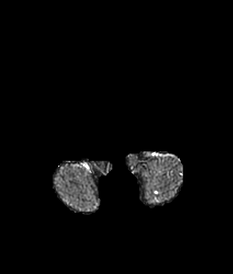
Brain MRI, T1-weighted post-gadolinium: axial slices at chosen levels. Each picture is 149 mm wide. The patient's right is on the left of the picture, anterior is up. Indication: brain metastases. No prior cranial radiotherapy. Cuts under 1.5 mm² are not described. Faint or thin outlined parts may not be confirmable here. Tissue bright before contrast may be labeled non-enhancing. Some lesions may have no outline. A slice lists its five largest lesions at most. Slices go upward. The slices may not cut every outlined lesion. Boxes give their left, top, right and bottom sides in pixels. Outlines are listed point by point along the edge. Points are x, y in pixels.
Slice 1: Enhancing metastasis in the left cerebellar hemisphere, 4 mm.
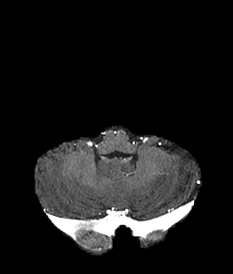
Slice 2: No lesion marked on this slice.
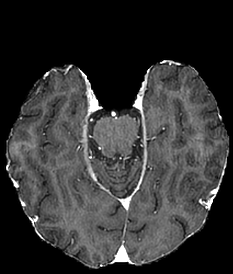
Slice 3: No lesion marked on this slice.
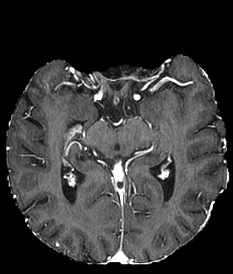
Slice 4: Enhancing metastasis in the right parieto-occipital region, 4 mm.
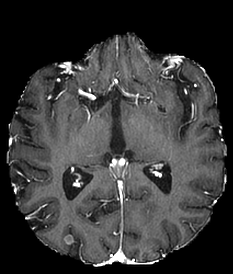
Slice 5: Enhancing metastasis in the right parieto-occipital region, 8 × 7 mm.
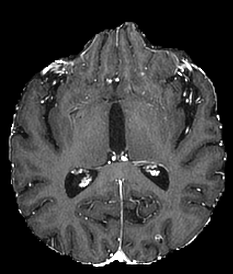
Slice 6: Metastasis in the left frontal lobe, 3 mm; enhancing lesion in the left parieto-occipital region, 8 × 6 mm.
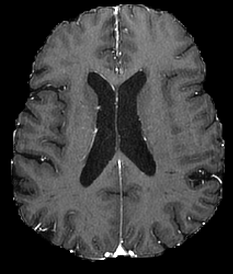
Slice 7: Enhancing nodule in the right deep gray matter, 4 mm.
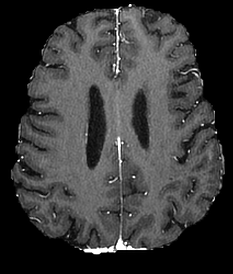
Slice 8: No metastasis is outlined at this level.
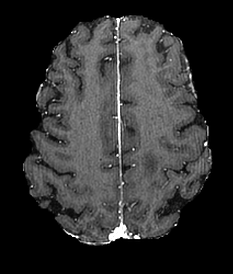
Slice 9: Enhancing nodule in the left frontal lobe, 2 mm.
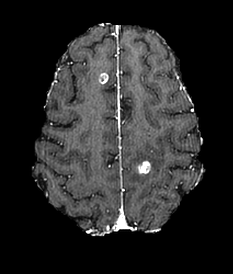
Slice 10: Enhancing lesion in the right frontal lobe, 8 × 7 mm; metastasis in the left frontoparietal region, 11 × 9 mm.
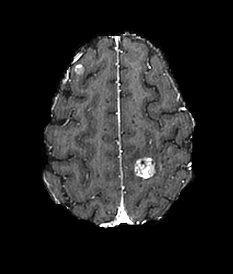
Slice 11: Enhancing lesion in the right frontal lobe, 8 × 8 mm; metastatic lesion in the left frontoparietal region, 16 × 15 mm.
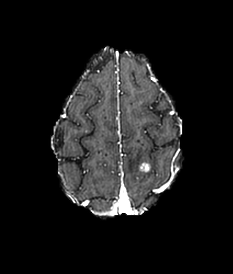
Slice 12: Enhancing metastasis in the right frontal lobe, 3 mm; metastasis in the left frontoparietal region, 9 × 7 mm.
Number of metastases: 11; total tumor volume 2.3 mL. The largest by volume lies in the left frontoparietal region and measures 16 × 15 mm. Supratentorial: ten; infratentorial: one.